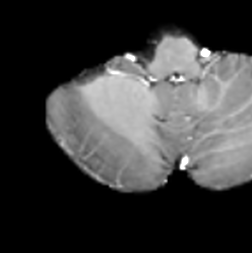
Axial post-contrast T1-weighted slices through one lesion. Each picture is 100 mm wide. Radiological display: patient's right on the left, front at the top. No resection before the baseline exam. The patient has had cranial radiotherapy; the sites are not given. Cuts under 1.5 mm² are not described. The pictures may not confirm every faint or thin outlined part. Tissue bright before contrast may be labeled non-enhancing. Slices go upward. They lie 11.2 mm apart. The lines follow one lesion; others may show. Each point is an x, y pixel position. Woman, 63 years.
Slice 1: the lesion has no outline here.
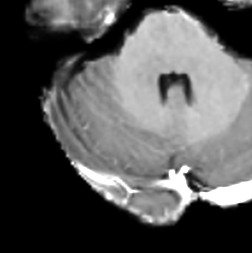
Slice 2: 45 mm from end to end in three parts, parts at (77, 168) and (105, 195) and (141, 217).
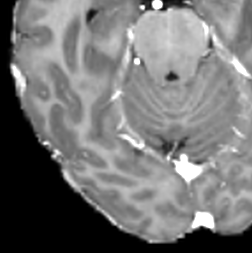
Slice 3: 34 mm from end to end in two parts, parts at (65, 174) and (108, 218).
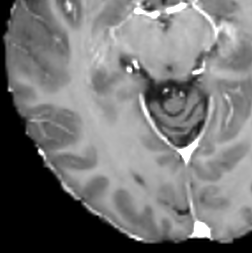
Slice 4: 47 mm from end to end in four parts, faint, largest parts at (64, 183) and (88, 207) and (131, 235).
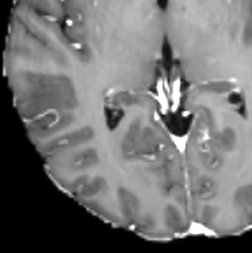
Slice 5: 35 mm from end to end in two parts, faint, parts at (58, 184) and (106, 219).
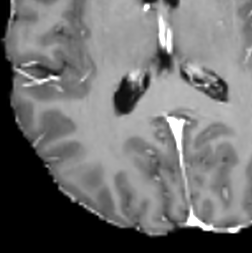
Slice 6: 27 mm long and up to 3 mm thick, faint, (65, 190).
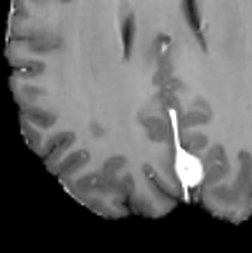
Slice 7: 9 × 2 mm, faint, (73, 194).
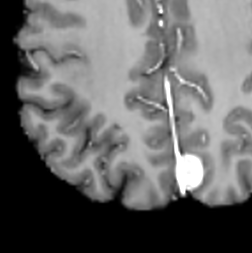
Slice 8: the lesion has no outline here.
{"lesion": "sheet-like enhancing lesion over the right cerebral hemisphere", "size": "47 mm in the axial plane and 67 mm in height, 2.8 mL"}